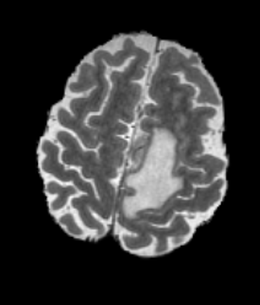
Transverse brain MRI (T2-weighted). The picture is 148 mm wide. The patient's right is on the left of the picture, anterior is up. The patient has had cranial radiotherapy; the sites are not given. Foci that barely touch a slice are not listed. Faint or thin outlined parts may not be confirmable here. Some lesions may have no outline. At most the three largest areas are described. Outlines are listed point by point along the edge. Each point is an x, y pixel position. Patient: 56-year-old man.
{"edema 1": "55 × 37 mm; outline 154,129 173,132 181,145 174,177 185,182 185,191 161,217 127,217 123,201 131,195 124,190 124,178 132,149 141,135"}